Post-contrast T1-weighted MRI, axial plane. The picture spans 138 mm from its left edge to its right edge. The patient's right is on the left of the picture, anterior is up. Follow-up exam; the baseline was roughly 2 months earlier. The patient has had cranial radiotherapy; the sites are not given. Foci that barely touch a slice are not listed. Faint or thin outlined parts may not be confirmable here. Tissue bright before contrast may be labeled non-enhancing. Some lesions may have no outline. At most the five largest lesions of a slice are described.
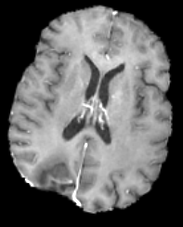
{"cavity": "in the right parieto-occipital region, 25 × 13 mm", "lesion 1": "enhancement along the surgical cavity in the right parieto-occipital region, 20 mm long and up to 5 mm thick"}